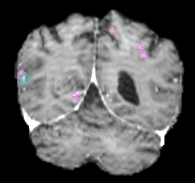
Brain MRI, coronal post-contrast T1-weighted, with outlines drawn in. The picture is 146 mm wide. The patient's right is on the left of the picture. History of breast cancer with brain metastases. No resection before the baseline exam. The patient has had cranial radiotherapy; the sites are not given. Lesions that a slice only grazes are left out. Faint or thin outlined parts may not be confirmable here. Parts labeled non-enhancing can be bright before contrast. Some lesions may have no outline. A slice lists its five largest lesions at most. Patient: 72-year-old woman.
Magenta: tumor; cyan: non-enhancing core.
- In the right temporoparietal region there is an enhancing lesion, 10 × 6 mm. It is ring-enhancing.
- An enhancing metastasis, 7 × 4 mm in two parts, lies in the right parieto-occipital region.
- There is an enhancing nodule in the left frontoparietal region, measuring 4 mm.
- There is a poorly enhancing lesion in the left parietal lobe, measuring 11 × 5 mm in two parts.